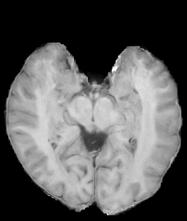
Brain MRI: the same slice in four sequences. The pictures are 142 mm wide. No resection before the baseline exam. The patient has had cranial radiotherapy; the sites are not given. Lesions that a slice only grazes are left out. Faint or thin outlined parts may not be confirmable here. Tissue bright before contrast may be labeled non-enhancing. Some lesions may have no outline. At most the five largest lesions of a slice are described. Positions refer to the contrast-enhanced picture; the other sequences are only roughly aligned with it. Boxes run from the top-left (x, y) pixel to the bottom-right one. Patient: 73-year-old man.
Pre-contrast T1-weighted image.
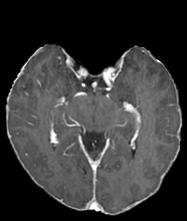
Post-contrast T1-weighted image.
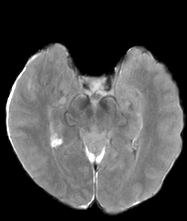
T2 FLAIR image.
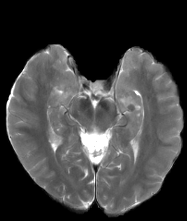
T2-weighted image.
Findings: There is an enhancing lesion in the left cerebral hemisphere, measuring 11 × 7 mm. Position: box (122, 102) to (135, 113).
Impression: Enhancing lesion in the left cerebral hemisphere.